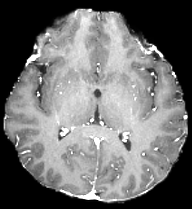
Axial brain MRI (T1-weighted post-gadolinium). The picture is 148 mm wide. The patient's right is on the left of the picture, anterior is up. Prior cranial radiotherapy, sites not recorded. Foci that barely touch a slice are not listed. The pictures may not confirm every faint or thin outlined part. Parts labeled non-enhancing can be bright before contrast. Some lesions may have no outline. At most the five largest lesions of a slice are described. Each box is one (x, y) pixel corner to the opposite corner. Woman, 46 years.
There is a metastasis in the left insular region, measuring 5 mm. Location in the picture: box (139, 67) to (145, 70).